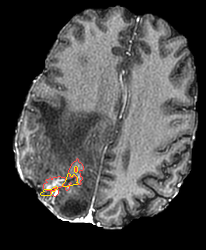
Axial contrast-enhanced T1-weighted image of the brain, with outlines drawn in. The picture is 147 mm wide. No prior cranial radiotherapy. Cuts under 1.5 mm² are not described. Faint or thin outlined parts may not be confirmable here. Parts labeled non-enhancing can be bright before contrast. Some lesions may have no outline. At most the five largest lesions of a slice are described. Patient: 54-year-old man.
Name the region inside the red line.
Enhancing tissue at the cavity margin in the right parietal lobe measures 32 × 16 mm in four parts.
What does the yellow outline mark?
Postoperative cavity in the right parietal lobe, 12 × 10 mm.